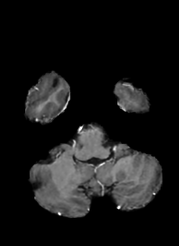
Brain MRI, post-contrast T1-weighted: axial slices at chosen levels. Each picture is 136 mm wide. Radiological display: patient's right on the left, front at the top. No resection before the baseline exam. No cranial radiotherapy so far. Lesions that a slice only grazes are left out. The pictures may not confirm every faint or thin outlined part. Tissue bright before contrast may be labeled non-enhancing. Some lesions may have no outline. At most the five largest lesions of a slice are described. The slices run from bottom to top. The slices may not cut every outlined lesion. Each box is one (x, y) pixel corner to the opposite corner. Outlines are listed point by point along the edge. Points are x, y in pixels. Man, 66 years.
Slice 1: No metastasis recorded here.
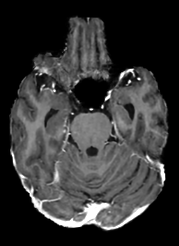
Slice 2: No lesion marked on this slice.
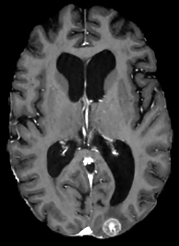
Slice 3: Metastatic lesion in the left occipital lobe, 16 × 15 mm.
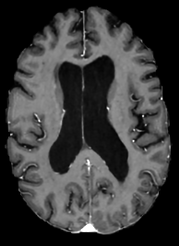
Slice 4: No metastasis recorded here.
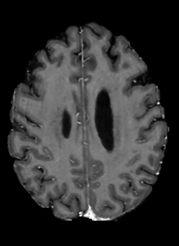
Slice 5: No metastasis is outlined at this level.
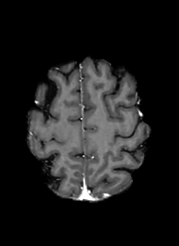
Slice 6: No metastasis recorded here.
- One metastasis of 16 × 15 mm (1.6 mL) lies in the left occipital lobe.